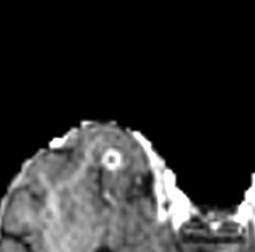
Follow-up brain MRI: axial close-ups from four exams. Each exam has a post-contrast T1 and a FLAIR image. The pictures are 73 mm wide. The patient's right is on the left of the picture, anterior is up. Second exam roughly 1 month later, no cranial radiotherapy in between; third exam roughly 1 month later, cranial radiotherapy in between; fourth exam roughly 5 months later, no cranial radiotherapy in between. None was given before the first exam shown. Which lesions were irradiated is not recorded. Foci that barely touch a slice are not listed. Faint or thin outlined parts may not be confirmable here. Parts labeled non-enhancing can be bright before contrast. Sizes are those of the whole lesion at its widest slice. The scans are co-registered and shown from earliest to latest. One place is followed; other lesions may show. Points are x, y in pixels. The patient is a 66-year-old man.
First exam: 7 × 7 mm, 0.14 mL, (111, 159).
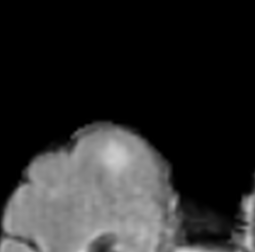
First exam, FLAIR: edema 9 × 4 mm at this level, 0.08 mL in all.
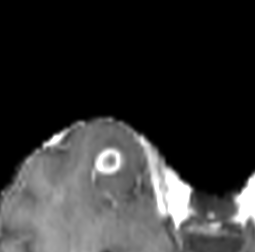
Second exam: 10 × 8 mm, 0.27 mL, (107, 162).
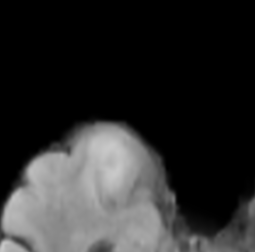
Second exam, FLAIR: edema 15 × 11 mm at this level, 0.87 mL in all.
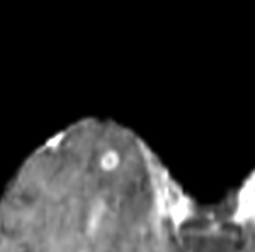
Third exam: 7 × 6 mm, 0.13 mL, (110, 161).
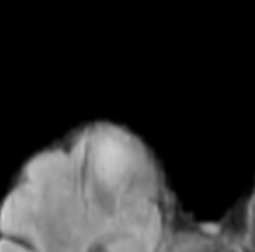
Third exam, FLAIR: edema 12 × 10 mm at this level, 0.54 mL in all.
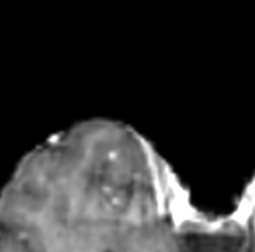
Fourth exam: 4 mm, 0.02 mL, (112, 153).
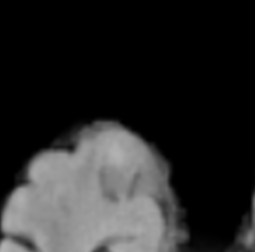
Fourth exam, FLAIR: edema 7 × 6 mm at this level, 0.13 mL in all.
Target: a metastasis in the right temporal lobe. On the second exam, it has grown from 7 to 10 mm (volume 0.14 to 0.27 mL). On the third exam, it has shrunk from 10 to 7 mm (volume 0.27 to 0.13 mL). On the fourth exam, it is smaller: 4 mm, previously 7 mm.